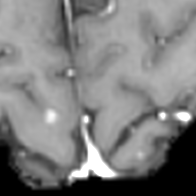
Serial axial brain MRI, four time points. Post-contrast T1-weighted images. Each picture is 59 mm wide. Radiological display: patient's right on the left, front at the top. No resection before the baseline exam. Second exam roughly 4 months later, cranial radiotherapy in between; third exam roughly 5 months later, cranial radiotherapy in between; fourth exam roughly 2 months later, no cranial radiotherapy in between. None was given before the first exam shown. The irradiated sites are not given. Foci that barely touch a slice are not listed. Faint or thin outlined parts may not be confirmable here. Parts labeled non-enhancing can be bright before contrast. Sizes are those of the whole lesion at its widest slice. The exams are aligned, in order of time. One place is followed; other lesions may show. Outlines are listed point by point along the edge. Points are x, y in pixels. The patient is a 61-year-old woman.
First exam: 6 × 4 mm, 0.07 mL, outline 46,109 55,109 58,115 55,127 49,127 46,122.
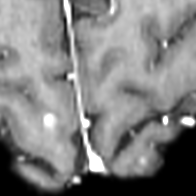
Second exam: 7 × 5 mm, 0.09 mL, outline 51,107 58,109 53,116 52,127 43,121 44,109.
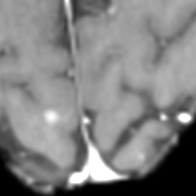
Third exam: 6 × 5 mm, 0.05 mL, outline 43,108 58,110 59,122 44,124.
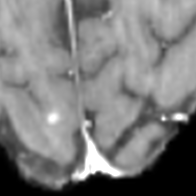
Fourth exam: 7 × 5 mm, 0.07 mL, outline 53,109 57,109 61,120 57,125 47,125 46,114.
Findings: Target: a lesion in the right frontoparietal region. On the second exam, it measures 7 mm against 6 mm before (volume 0.07 to 0.09 mL). On the third exam, it measures 6 mm against 7 mm before (volume 0.09 to 0.05 mL). On the fourth exam, it measures 7 mm, previously 6 mm (volume 0.05 to 0.07 mL).